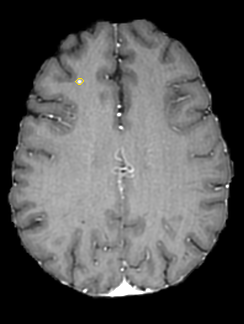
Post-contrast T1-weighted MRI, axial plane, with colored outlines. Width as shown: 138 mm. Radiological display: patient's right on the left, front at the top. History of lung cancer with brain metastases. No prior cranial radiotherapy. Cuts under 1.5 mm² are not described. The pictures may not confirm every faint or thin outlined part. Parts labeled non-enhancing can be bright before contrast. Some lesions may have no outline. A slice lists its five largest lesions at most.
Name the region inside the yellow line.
A metastasis in the right frontal lobe measures 4 mm.